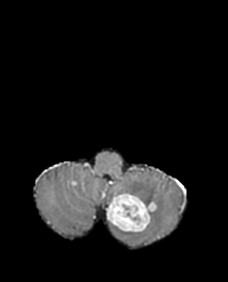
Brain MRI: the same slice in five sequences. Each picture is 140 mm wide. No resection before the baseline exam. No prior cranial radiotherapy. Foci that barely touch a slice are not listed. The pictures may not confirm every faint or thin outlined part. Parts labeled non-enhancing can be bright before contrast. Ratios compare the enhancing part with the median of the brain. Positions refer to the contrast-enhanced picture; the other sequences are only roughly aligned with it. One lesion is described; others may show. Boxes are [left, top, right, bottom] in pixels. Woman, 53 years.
Contrast-enhanced T1-weighted image.
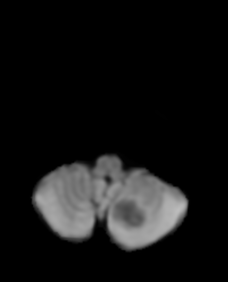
Diffusion-weighted image.
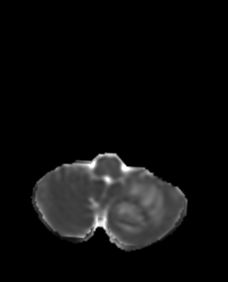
ADC map.
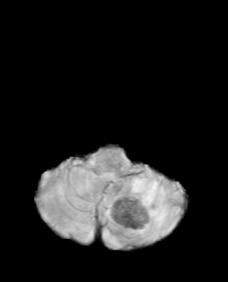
Susceptibility-weighted image.
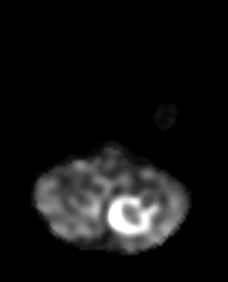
ASL perfusion image.
Findings: In the left cerebellar hemisphere there is an enhancing metastasis, 32 × 26 mm. Its center does not enhance. In the picture: box [107, 193, 157, 232]. The ADC of the enhancing part is about 1.0 times that of brain. The ASL signal of the enhancing part is about 2.4 times that of brain.